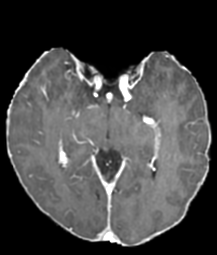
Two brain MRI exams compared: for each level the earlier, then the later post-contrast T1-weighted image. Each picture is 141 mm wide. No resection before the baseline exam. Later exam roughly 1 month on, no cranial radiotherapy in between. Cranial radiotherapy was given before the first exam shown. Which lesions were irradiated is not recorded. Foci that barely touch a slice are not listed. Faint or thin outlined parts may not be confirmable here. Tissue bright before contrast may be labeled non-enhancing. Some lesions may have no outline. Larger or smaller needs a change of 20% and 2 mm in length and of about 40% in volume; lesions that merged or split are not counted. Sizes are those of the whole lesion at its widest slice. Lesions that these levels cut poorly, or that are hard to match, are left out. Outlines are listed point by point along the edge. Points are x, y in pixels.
Level 1, earlier: lesion in the left cerebral hemisphere, 11 mm, outline 142,115 156,121 154,129 142,122.
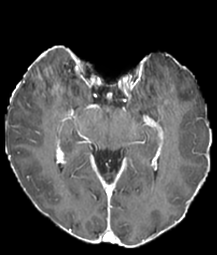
Level 1, later: the lesion in the left cerebral hemisphere measures 11 mm, previously 11 mm (volume 0.16 to 0.12 mL), outline 142,115 147,115 149,117 151,117 156,121 156,126 151,127 146,124 143,121.
Lesions described: one.